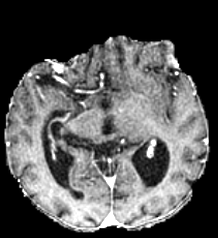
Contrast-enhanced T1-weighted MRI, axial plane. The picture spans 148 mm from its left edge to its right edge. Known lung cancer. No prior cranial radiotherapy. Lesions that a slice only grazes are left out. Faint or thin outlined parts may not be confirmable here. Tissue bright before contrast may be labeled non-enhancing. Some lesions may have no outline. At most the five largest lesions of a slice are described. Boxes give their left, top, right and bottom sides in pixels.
Findings: An enhancing lesion at the surface of the paramedian frontal region measures 5 mm. In the picture: box left=107, top=38, right=113, bottom=43.
Impression: Enhancing metastasis at the surface of the paramedian frontal region.